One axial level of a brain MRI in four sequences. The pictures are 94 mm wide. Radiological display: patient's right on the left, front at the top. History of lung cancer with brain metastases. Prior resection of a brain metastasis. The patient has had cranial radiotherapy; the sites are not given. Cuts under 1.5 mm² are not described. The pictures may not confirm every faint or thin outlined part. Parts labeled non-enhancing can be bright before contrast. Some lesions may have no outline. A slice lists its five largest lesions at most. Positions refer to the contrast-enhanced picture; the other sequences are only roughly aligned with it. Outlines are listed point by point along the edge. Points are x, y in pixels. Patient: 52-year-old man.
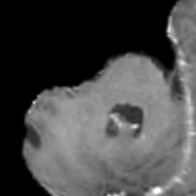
Contrast-enhanced T1-weighted image.
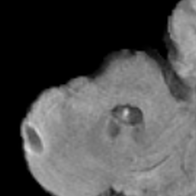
FLAIR image.
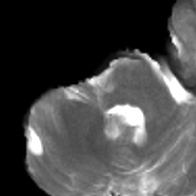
T2-weighted image.
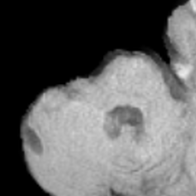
Unenhanced T1-weighted image.
Postoperative cavity in the right cerebellar hemisphere, 16 × 7 mm. T2/FLAIR-bright signal of 16 × 4 mm, edema or treatment change, borders it. Position: outline 27,126 34,127 36,133 41,138 41,145 44,148 44,154 42,156 36,156 30,150 29,139 26,136.